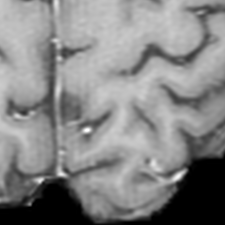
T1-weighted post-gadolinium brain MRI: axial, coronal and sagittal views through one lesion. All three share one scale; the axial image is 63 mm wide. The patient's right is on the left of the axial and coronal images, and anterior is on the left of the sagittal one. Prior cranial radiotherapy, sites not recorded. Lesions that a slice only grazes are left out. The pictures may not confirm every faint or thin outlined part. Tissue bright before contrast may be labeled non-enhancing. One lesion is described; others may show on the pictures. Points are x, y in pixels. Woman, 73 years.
Axial: 5 × 4 mm, faint, (154, 165).
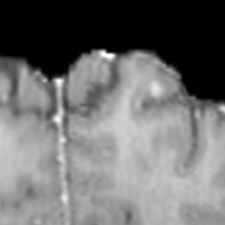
Coronal: 5 × 5 mm, (154, 86).
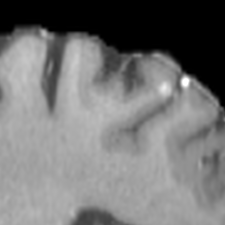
Sagittal: 6 × 5 mm, (163, 90).
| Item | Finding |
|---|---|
| Lesion | metastasis in the left parietal lobe |
| Size | 5 × 4 mm axial, 5 mm high, 0.04 mL |